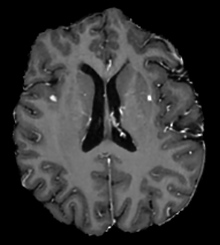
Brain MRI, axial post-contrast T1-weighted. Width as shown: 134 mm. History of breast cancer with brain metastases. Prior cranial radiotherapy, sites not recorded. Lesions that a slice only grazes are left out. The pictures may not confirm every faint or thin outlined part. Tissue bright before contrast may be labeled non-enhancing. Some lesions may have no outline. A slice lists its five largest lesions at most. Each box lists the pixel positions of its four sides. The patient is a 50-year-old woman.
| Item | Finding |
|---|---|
| Lesions on this slice | 2 |
| Lesion 1 | enhancing nodule in the right frontal lobe, 6 × 4 mm; box left=49, top=94, right=57, bottom=103 |
| Lesion 2 | enhancing nodule in the left deep gray matter, 5 × 4 mm; box left=146, top=94, right=152, bottom=102 |